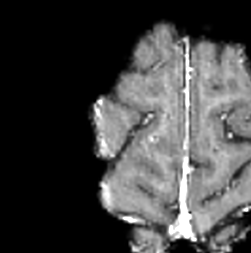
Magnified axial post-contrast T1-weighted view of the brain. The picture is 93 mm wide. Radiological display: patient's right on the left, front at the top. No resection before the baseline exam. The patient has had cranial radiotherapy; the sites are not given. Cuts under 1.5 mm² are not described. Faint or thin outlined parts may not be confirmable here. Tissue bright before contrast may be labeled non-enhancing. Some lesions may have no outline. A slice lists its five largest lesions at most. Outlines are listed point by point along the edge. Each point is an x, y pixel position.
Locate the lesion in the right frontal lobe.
Outline 152,132 158,132 159,133 159,140 157,141 157,138 156,137 155,137 153,139 153,140 155,142 153,142 148,142 147,140 147,137 149,136.
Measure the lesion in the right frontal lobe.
About 5 × 4 mm.